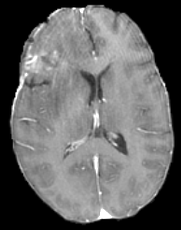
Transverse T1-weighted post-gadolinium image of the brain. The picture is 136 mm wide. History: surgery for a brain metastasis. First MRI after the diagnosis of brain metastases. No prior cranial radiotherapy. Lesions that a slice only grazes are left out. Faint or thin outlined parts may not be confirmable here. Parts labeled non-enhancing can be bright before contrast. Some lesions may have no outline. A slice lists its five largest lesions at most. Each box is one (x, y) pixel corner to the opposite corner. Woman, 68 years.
Findings: There is a surgical cavity in the right frontal lobe, 20 × 17 mm on this slice. Position: box (30, 49) to (53, 72). Enhancement along the surgical cavity, 32 × 17 mm in three parts, lies in the right cerebral hemisphere. Location in the picture: parts at box (27, 53) to (36, 64) and box (52, 50) to (59, 60) and box (60, 60) to (67, 69).
Impression: Enhancing tissue at the cavity margin in the right cerebral hemisphere.